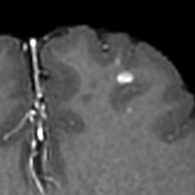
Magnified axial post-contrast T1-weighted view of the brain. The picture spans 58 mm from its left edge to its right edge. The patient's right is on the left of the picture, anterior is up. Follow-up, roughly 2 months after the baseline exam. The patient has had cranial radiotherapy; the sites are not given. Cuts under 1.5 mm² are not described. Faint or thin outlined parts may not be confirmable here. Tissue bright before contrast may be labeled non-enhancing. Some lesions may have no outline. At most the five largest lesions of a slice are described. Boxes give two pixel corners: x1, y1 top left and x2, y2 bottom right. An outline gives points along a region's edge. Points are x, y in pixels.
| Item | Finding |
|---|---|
| Lesion 1 | enhancing lesion in the left frontal lobe, 6 × 5 mm; outline 123,69 132,71 136,78 126,86 115,80 |
| Lesion 2 | enhancing metastasis in the left frontal lobe, 2 mm; box x1=116 y1=59 x2=121 y2=66 |
| Lesion 3 | poorly enhancing lesion in the left frontal lobe, 3 mm; box x1=125 y1=109 x2=134 y2=116 |